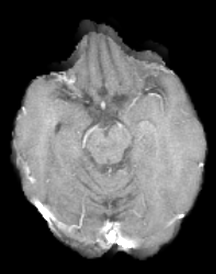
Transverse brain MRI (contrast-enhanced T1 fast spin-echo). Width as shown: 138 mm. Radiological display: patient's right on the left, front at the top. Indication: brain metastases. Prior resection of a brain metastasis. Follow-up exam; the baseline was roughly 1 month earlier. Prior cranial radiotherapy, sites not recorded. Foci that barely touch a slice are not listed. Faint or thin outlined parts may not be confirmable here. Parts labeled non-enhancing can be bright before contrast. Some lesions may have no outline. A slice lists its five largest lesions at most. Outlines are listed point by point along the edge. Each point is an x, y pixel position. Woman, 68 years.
Findings: An enhancing metastasis, 6 × 5 mm, lies in the right frontal lobe. Location in the picture: outline 70,78 77,79 77,82 70,86 69,85.
Impression: Enhancing nodule in the right frontal lobe.